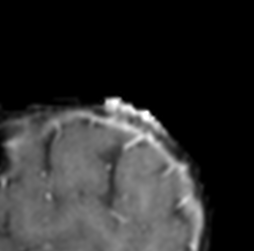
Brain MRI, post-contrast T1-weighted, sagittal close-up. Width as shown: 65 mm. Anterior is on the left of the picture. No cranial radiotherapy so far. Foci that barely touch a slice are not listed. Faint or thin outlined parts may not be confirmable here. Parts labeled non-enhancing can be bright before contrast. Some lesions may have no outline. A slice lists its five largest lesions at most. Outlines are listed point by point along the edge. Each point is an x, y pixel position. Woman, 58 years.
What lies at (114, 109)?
A sheet-like enhancing lesion over the right parietal region measures 13 mm long and up to 5 mm thick.
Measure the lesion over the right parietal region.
About 13 mm long and up to 5 mm thick.